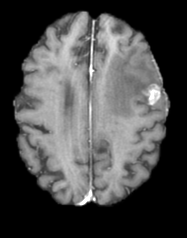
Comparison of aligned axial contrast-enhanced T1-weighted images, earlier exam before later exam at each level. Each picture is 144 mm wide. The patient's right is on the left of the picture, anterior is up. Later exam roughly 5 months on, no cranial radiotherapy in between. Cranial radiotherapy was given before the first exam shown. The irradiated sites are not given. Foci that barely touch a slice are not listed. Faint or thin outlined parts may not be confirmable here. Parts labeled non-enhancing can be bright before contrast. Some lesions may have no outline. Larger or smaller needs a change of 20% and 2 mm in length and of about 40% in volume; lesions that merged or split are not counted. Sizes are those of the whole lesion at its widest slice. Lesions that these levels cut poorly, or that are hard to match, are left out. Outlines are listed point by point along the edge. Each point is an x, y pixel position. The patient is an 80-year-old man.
Level 1, earlier: lesion over the left frontal region, 48 mm, largest parts at outline 154,83 157,83 162,88 161,91 162,98 160,99 157,104 148,105 147,104 147,98 143,95 142,91 146,90 and (154, 64) and outline 164,93 166,93 168,100 170,102 170,108 168,110 168,115 166,116 166,99.
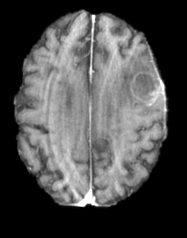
Level 1, later: the lesion over the left frontal region has grown from 48 to 62 mm (volume 3.7 to 11 mL), outline 147,45 152,53 153,63 157,68 160,79 164,86 166,113 163,109 164,101 162,94 160,99 152,107 145,107 141,103 136,102 129,89 131,80 139,72 152,74 156,83 159,86 160,85 152,67.
Outlined metastases on the whole exam: one earlier, one now. Their volume is 11 mL, previously 3.7 mL. Among the lesions described: one larger.